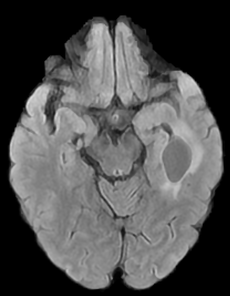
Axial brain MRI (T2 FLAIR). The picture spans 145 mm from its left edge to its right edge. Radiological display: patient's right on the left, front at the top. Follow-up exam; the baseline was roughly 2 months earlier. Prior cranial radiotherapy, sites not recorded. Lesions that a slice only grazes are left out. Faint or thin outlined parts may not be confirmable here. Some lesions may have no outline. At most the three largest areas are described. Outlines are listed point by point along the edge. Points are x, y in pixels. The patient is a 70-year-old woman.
Bright signal of 34 × 15 mm, edema or treatment change, borders a 30 × 20 mm lesion in the left temporal lobe. Extent of the bright signal: outline (177, 123) (182, 123) (188, 127) (198, 138) (204, 151) (202, 162) (194, 175) (187, 173) (191, 157) (190, 148) (183, 140) (176, 137) (175, 124). A further patch of bright signal, 17 × 12 mm, borders the same lesion. Extent of the bright signal: outline (186, 175) (181, 183) (181, 187) (176, 197) (173, 196) (173, 190) (171, 188) (165, 191) (162, 189) (162, 184) (164, 181) (172, 184) (176, 183).